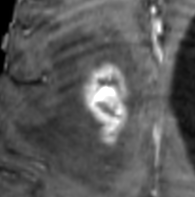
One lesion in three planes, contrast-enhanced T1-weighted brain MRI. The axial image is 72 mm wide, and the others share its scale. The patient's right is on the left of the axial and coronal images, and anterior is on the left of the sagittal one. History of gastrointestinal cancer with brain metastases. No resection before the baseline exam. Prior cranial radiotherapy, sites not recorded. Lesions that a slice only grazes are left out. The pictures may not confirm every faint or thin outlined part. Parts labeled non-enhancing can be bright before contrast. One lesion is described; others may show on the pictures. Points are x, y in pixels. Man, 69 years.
Axial: 31 × 19 mm, (105, 92).
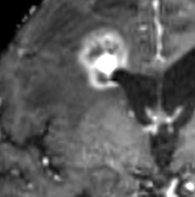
Coronal: 24 × 20 mm, (104, 56).
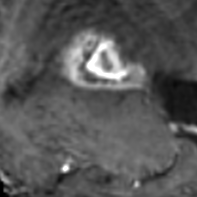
Sagittal: 35 × 24 mm, (92, 61).
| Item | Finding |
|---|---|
| Lesion | enhancing mass in the right cerebral hemisphere |
| Size | 31 × 19 mm axial, 24 mm high, 6.1 mL |
| Non-enhancing core | 8% |